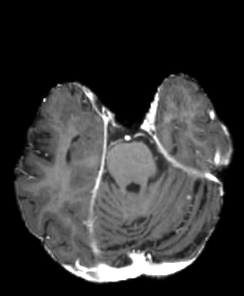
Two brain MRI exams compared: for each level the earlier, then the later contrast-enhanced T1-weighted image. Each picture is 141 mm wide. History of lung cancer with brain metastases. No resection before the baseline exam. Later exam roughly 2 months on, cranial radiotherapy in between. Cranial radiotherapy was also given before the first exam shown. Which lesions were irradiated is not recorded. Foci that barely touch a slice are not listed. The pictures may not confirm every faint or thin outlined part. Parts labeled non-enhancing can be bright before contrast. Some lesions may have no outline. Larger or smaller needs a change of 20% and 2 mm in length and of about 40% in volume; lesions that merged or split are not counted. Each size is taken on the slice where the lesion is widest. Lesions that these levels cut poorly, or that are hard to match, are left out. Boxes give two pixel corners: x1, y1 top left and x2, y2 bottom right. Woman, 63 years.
Level 1, earlier: lesion near the tentorium on the left, 4 mm, box x1=187 y1=194 x2=192 y2=200.
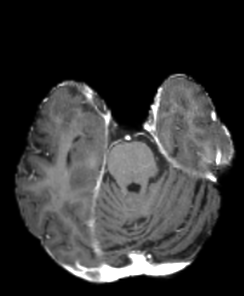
Level 1, later: the lesion near the tentorium on the left is not outlined any more (4 mm before).
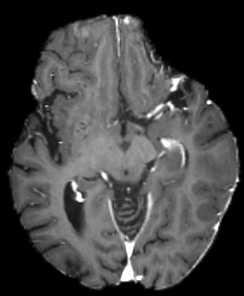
Level 2, earlier: lesion in the paramedian frontal region, 4 mm, box x1=123 y1=18 x2=130 y2=25.
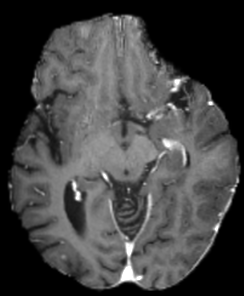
Level 2, later: the lesion in the paramedian frontal region is no longer outlined (previously 4 mm); the lesion in the right parieto-occipital region was not there before and measures 4 mm, box x1=59 y1=255 x2=67 y2=259.
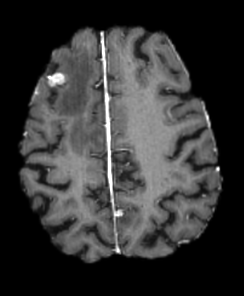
Level 3, earlier: lesion in the right frontal lobe, 11 mm, box x1=47 y1=73 x2=65 y2=86; lesion in the left parietal lobe, 6 mm, box x1=115 y1=210 x2=124 y2=217.
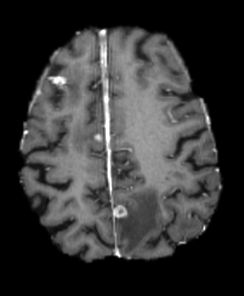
Level 3, later: the lesion in the right frontal lobe measures 10 mm against 11 mm before (volume 0.61 to 0.25 mL), box x1=50 y1=76 x2=67 y2=87; the lesion in the left parietal lobe increased from 6 to 10 mm (volume 0.08 to 0.35 mL), box x1=113 y1=206 x2=127 y2=218.
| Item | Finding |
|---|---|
| Changes | one larger, one new, two no longer outlined |